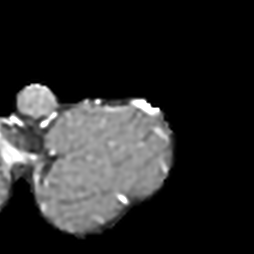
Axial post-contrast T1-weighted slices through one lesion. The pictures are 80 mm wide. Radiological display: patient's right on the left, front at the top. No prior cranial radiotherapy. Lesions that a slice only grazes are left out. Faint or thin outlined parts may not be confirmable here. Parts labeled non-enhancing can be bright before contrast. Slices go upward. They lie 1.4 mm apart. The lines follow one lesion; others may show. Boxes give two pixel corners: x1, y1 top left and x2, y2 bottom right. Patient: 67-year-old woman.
Slice 1: the lesion has no outline here.
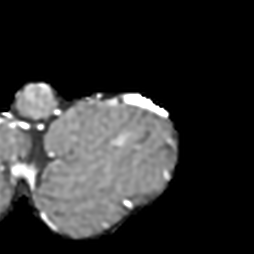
Slice 2: 6 × 4 mm, box x1=113 y1=130 x2=130 y2=147.
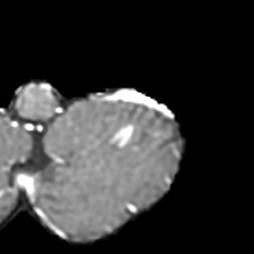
Slice 3: 10 × 6 mm, box x1=110 y1=121 x2=135 y2=148.
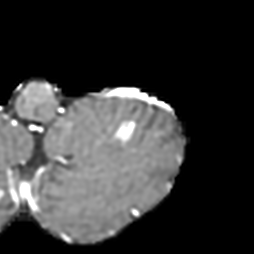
Slice 4: 9 × 7 mm, box x1=112 y1=121 x2=137 y2=147.
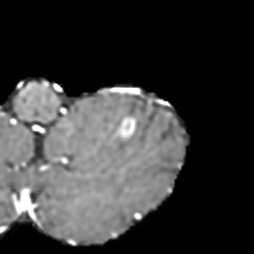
Slice 5: 8 × 6 mm, box x1=117 y1=117 x2=137 y2=139.
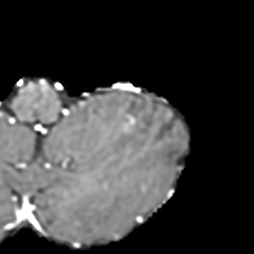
Slice 6: 7 × 5 mm, box x1=120 y1=115 x2=135 y2=135.
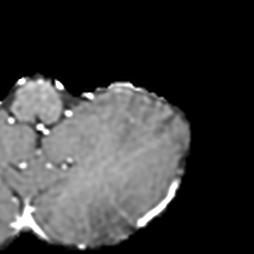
Slice 7: the lesion has no outline here.
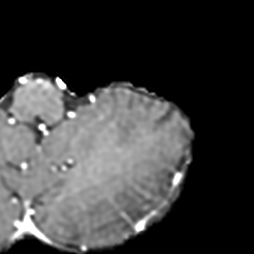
Slice 8: the lesion has no outline here.
The images show an enhancing nodule in the left cerebellar hemisphere. It measures 10 × 6 mm in the axial plane and 9 mm in total height, with a volume of 0.21 mL.